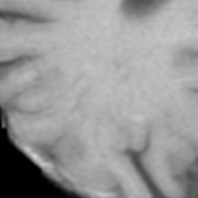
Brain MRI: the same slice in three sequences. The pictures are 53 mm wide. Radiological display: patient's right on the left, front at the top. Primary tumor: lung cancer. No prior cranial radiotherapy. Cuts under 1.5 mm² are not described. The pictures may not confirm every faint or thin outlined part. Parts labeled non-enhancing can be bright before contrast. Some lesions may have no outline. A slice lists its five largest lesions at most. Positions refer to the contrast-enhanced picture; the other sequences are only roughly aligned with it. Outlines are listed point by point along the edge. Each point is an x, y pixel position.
Pre-contrast T1-weighted image.
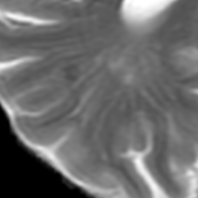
T2-weighted image.
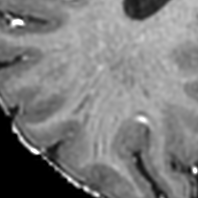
T1-weighted post-gadolinium image.
- There is an enhancing metastasis in the right parietal lobe, measuring 6 × 3 mm. Location in the picture: outline 134,115 146,115 152,121 154,129 147,128 141,123 135,123 133,121.